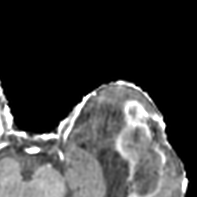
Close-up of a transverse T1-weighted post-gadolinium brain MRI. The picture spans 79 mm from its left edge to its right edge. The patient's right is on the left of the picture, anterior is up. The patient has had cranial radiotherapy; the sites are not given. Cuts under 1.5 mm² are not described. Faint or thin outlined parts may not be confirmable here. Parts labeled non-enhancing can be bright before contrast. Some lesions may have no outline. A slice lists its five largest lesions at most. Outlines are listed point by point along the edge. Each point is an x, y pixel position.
{"cavity": "in the left temporal lobe, 9 × 5 mm; outline 151,121 157,122 162,132 160,141 153,142", "lesion 1": "enhancing tissue at the cavity margin in the left temporal lobe, 41 mm long and up to 14 mm thick in the part shown, rim-enhancing; outline 127,99 138,99 160,120 150,123 153,140 162,142 167,156 167,181 156,196 130,196 133,183 126,180 130,175 130,161 114,148 116,136 125,126"}